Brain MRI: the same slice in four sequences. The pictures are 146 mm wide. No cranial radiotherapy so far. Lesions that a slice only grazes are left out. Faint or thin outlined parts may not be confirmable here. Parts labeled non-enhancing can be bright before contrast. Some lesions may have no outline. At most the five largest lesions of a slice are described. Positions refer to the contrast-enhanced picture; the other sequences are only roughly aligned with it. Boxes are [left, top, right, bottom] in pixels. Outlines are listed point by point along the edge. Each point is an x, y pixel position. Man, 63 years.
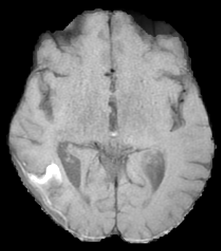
Pre-contrast T1-weighted image.
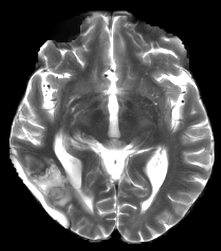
T2-weighted image.
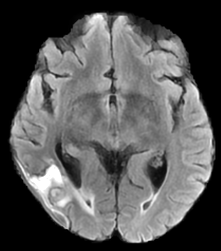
T2 FLAIR image.
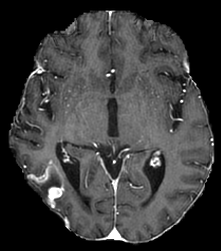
Contrast-enhanced T1-weighted image.
- A resection cavity of 24 × 22 mm lies in the right cerebral hemisphere. T2/FLAIR-bright signal of 22 × 16 mm, edema or treatment change, borders it. Position: parts at box [27, 164, 61, 196] and box [47, 198, 53, 206].
- Enhancement along the surgical cavity in the right cerebral hemisphere measures 34 × 21 mm in two parts. It touches the same patch of bright signal. Location in the picture: parts at outline 52,160 55,164 52,164 47,168 46,170 47,173 42,180 34,177 34,175 38,176 42,174 45,170 47,163 and outline 57,165 66,176 66,190 60,198 55,200 55,208 53,208 52,207 53,205 47,197 47,194 48,188 59,187 61,184 60,172.